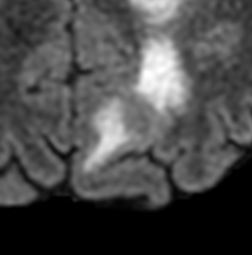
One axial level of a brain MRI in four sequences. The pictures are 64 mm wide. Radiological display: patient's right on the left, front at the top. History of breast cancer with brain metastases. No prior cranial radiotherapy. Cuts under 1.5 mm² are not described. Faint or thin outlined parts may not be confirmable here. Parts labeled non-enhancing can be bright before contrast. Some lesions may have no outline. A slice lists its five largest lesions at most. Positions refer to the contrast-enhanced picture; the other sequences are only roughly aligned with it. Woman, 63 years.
FLAIR image.
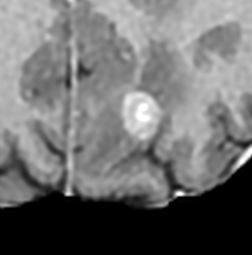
T1-weighted post-gadolinium image.
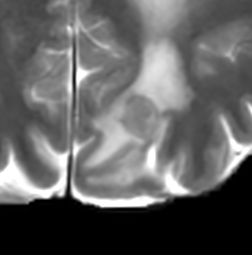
T2-weighted image.
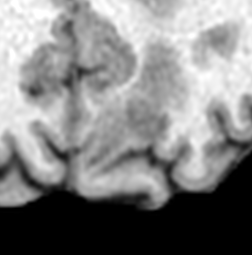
Unenhanced T1-weighted image.
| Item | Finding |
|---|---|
| Lesion 1 | metastasis in the left parietal lobe, 14 × 12 mm, edema 52 × 26 mm |